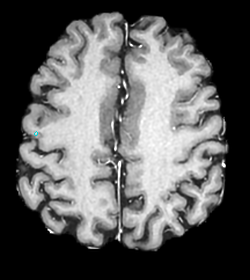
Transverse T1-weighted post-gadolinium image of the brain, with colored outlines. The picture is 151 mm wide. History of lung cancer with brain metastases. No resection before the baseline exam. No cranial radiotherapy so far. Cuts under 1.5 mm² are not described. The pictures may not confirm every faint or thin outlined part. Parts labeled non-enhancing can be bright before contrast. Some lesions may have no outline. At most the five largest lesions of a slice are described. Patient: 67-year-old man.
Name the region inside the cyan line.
A metastasis in the right frontal lobe measures 2 mm.